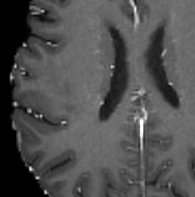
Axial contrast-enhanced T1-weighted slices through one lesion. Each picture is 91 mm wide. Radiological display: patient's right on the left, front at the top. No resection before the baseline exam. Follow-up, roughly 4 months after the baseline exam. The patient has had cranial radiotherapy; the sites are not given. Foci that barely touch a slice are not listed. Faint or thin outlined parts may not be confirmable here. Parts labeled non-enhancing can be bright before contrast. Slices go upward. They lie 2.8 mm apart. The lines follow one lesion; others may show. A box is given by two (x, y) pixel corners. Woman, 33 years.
Slice 1: the lesion has no outline here.
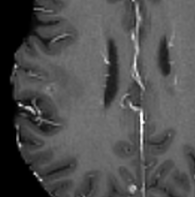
Slice 2: 6 × 6 mm, faint, box (44, 85)-(57, 97).
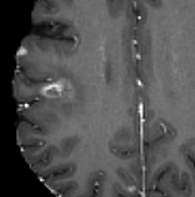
Slice 3: 14 × 10 mm, with a non-enhancing core, box (37, 80)-(64, 97).
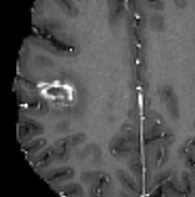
Slice 4: 20 × 15 mm, with a non-enhancing core, box (36, 80)-(76, 109).
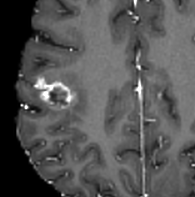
Slice 5: 21 × 14 mm, with a non-enhancing core, box (35, 76)-(76, 111).
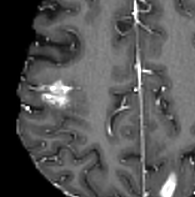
Slice 6: 19 × 14 mm, box (36, 80)-(72, 109).
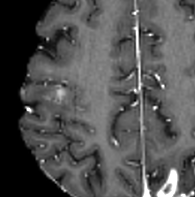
Slice 7: 10 × 8 mm, box (45, 85)-(66, 101).
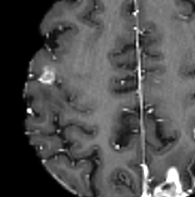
Slice 8: the lesion has no outline here.
There is an enhancing lesion in the right frontoparietal region. Overall size: 21 × 14 mm axially, 16 mm craniocaudally; volume 1.9 mL. About 17% of the lesion does not enhance.